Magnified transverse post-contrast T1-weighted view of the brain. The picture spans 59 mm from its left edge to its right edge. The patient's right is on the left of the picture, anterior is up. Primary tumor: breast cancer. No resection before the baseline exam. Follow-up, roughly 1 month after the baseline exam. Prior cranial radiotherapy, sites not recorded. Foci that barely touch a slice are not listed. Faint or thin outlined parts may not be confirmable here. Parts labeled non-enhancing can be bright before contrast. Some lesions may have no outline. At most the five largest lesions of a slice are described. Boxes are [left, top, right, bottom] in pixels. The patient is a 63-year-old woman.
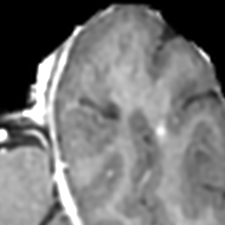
Findings: A metastasis, 6 × 3 mm, lies in the left temporal lobe. In the picture: box [154, 119, 165, 141].
Impression: Enhancing nodule in the left temporal lobe.